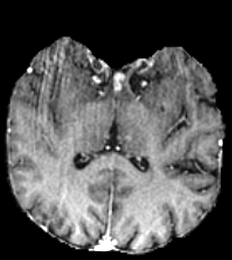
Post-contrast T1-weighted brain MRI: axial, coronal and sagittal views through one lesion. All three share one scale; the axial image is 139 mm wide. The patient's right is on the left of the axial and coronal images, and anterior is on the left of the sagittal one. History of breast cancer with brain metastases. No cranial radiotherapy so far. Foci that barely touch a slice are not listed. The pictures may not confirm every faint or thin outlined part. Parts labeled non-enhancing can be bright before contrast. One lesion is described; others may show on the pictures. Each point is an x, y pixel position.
Axial: 5 × 4 mm, (128, 137).
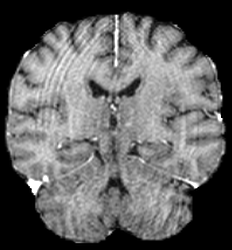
Coronal: 4 mm, (126, 124).
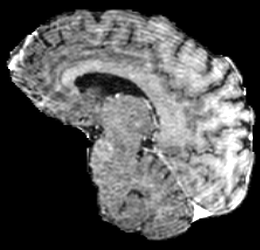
Sagittal: 5 mm, (137, 124).
- The images show an enhancing lesion in the left deep gray matter.
- Overall size: 5 × 4 mm axially, 2 mm craniocaudally; volume 0.02 mL.